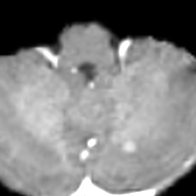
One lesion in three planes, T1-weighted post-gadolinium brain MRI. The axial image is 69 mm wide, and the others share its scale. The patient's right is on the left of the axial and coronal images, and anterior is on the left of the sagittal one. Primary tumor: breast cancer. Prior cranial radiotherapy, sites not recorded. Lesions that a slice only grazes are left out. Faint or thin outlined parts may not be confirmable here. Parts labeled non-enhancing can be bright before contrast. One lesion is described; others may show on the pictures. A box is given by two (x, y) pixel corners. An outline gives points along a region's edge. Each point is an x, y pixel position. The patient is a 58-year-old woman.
Axial: 6 × 5 mm, outline (121, 140) (134, 140) (136, 153) (121, 151).
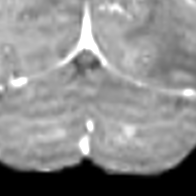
Coronal: 5 × 4 mm, outline (122, 127) (134, 127) (135, 135) (125, 137) (121, 134).
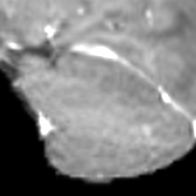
Sagittal: 5 mm, box (141, 127)-(153, 137).
- There is an enhancing lesion in the left cerebellar hemisphere.
- It measures 6 × 5 mm in the axial plane and 4 mm in total height, with a volume of 0.06 mL.